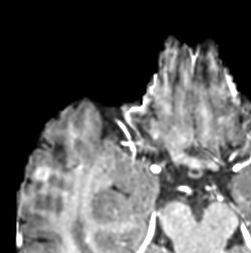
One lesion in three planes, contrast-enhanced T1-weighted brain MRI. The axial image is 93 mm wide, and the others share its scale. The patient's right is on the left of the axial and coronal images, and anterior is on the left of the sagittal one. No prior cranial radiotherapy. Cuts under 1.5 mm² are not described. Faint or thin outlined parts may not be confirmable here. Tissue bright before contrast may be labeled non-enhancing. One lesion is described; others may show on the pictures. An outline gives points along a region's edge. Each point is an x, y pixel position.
Axial: 7 × 6 mm, outline (42, 165) (51, 169) (51, 177) (46, 182) (32, 177) (35, 170).
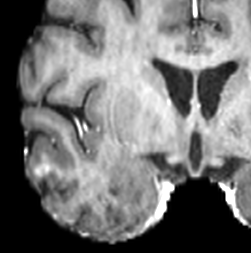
Coronal: 7 × 5 mm, outline (39, 163) (49, 163) (51, 169) (42, 177) (36, 177) (33, 171).
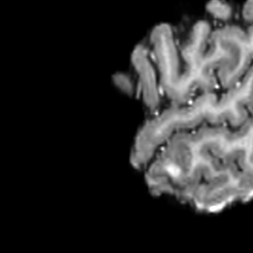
Sagittal: 7 × 5 mm, outline (167, 163) (175, 163) (180, 169) (181, 175) (179, 177) (172, 177) (164, 169) (164, 165).
Findings: There is an enhancing nodule in the right temporal lobe. Overall size: 7 × 6 mm axially, 5 mm craniocaudally; volume 0.10 mL.